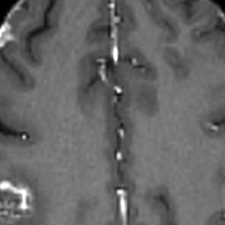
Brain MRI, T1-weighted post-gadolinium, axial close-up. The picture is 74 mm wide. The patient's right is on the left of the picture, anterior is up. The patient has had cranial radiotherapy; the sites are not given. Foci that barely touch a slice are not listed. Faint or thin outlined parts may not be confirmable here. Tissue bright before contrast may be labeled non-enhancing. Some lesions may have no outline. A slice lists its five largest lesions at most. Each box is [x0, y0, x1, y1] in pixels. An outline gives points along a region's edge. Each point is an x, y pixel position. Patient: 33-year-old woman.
- In the right frontoparietal region there is an enhancing mass, 15 × 13 mm in the part shown. A rim of enhancement surrounds a non-enhancing core. Position: outline 0,180 29,188 33,202 20,221 0,222.
- There is a metastasis in the right frontal lobe, measuring 8 × 6 mm in the part shown. Location in the picture: outline 8,23 14,40 0,47 0,28.
- There is a lesion in the right frontal lobe, measuring 3 mm. It has a part labeled non-enhancing. In the picture: box [90, 46, 100, 53].